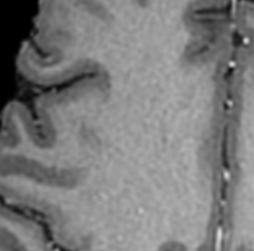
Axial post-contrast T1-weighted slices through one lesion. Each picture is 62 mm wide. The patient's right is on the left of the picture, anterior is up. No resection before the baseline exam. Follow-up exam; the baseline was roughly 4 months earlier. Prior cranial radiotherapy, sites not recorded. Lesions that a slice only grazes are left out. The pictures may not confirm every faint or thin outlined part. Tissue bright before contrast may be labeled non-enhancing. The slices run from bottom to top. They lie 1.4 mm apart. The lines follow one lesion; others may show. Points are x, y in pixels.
Slice 1: the lesion has no outline here.
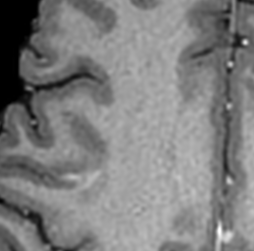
Slice 2: 9 × 4 mm, faint, (84, 180).
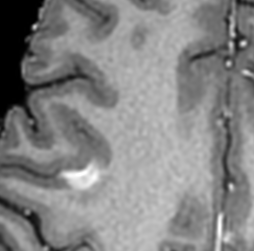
Slice 3: 10 × 7 mm, (83, 178).
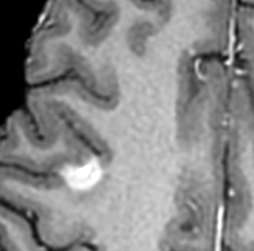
Slice 4: 11 × 9 mm, (80, 178).
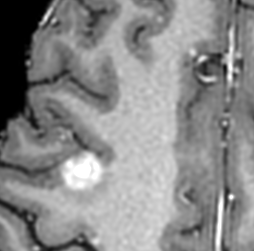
Slice 5: 11 × 10 mm, (79, 174).
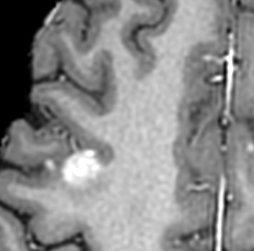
Slice 6: 11 × 9 mm, (80, 168).
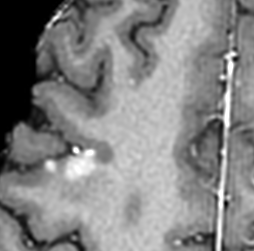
Slice 7: 10 × 7 mm, (79, 166).
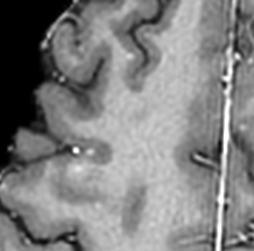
Slice 8: 4 mm, (74, 168).
Findings: The images show an enhancing nodule in the right frontal lobe. Overall size: 11 × 10 mm axially, 10 mm craniocaudally; volume 0.46 mL.